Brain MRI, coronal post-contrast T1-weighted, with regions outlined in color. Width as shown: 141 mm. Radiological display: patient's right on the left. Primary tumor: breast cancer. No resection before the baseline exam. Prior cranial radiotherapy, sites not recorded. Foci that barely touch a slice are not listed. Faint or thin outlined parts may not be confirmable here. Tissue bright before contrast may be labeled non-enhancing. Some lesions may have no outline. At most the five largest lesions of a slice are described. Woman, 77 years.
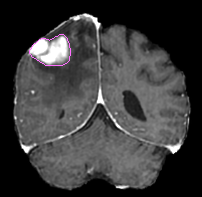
Magenta: tumor.
An enhancing mass, 28 × 23 mm, lies in the right parietal lobe.